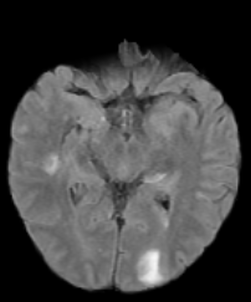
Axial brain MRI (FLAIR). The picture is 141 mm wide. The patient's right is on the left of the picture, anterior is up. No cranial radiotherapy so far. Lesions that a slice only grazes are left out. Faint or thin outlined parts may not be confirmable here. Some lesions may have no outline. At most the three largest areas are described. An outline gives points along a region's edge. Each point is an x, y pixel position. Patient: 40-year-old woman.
{"edema 1": "21 × 16 mm in the left parieto-occipital region; outline 147,250 159,250 159,264 163,271 162,282 154,286 147,286 138,280 138,261", "edema 2": "12 × 8 mm; outline 51,154 58,155 58,160 60,164 58,171 54,174 47,174 46,165 50,159", "edema 3": "5 × 3 mm; outline 25,125 26,130 19,133 18,129"}